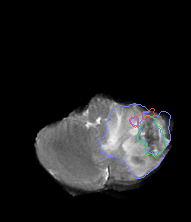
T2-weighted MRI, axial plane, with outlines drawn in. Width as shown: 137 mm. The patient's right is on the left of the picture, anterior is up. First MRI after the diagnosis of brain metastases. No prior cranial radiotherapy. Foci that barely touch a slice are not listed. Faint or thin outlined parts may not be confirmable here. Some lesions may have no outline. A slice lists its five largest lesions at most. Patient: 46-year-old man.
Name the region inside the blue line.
Edema, covering 14.0 cm² of this slice.
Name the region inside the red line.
In the left cerebellar hemisphere there is outlined tumor tissue, 20 × 7 mm in two parts.
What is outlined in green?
A resection cavity of 30 × 19 mm lies in the left cerebellar hemisphere.